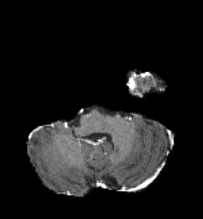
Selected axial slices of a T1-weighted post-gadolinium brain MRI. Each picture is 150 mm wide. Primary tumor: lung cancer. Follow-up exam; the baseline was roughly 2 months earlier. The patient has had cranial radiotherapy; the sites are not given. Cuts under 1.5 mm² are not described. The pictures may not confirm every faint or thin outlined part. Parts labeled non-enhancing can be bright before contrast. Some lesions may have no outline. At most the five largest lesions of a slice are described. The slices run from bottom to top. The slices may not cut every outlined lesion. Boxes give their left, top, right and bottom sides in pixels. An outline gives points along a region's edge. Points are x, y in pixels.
Slice 1: No metastasis recorded here.
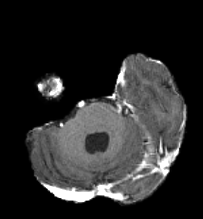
Slice 2: Metastasis in the left posterior fossa, 7 × 4 mm.
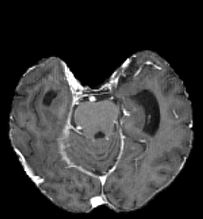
Slice 3: No metastasis recorded here.
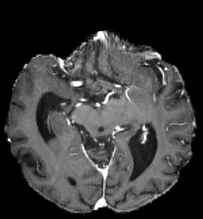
Slice 4: Enhancing lesion in the paramedian frontal region, 11 × 9 mm.
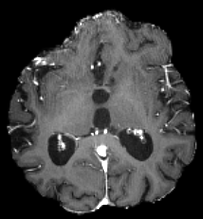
Slice 5: No lesion marked on this slice.
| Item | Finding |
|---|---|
| Metastases | 2, total 0.21 mL |
| Largest by volume | 11 × 9 mm in the paramedian frontal region |
| Compartments | 1 supratentorial, 1 infratentorial |